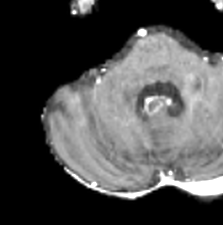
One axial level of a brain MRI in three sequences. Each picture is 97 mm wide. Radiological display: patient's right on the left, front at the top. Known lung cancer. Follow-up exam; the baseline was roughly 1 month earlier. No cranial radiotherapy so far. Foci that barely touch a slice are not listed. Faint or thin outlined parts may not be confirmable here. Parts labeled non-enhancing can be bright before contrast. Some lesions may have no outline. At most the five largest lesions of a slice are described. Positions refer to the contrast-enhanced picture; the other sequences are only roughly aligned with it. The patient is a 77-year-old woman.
Post-contrast T1-weighted image.
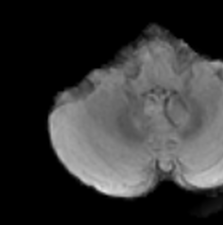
FLAIR image.
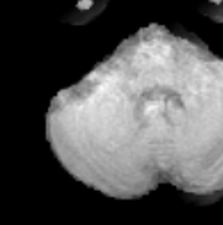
Unenhanced T1-weighted image.
There is a metastasis in the cerebellum near the midline, measuring 10 × 9 mm. It has a non-enhancing center.